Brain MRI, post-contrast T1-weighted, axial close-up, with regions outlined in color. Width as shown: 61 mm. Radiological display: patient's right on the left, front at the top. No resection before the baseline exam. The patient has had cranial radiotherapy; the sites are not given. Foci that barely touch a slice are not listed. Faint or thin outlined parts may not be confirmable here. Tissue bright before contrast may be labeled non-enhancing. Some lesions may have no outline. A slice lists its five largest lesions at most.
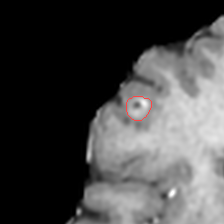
Red: tumor.
A metastasis in the right frontal lobe measures 7 × 7 mm.